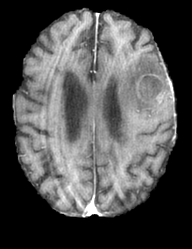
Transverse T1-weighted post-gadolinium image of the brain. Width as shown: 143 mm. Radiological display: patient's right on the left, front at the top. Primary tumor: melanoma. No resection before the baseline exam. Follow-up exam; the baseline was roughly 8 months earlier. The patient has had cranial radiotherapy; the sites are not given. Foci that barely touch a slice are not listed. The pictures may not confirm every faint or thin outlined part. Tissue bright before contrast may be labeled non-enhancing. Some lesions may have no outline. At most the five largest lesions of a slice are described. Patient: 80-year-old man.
- A sheet-like enhancing lesion, 56 mm from end to end in four parts, lies over the left frontal region. A rim of enhancement surrounds a non-enhancing core.